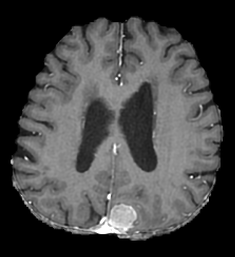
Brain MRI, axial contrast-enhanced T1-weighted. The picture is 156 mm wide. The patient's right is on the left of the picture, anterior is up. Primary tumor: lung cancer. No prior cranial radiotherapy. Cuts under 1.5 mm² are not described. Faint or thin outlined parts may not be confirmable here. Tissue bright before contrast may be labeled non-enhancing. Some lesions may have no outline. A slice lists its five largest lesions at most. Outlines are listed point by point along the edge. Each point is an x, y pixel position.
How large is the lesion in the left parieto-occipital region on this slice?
About 21 × 20 mm.
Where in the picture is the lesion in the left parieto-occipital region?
Outline 121,204 132,206 137,215 134,227 125,234 115,233 108,225 111,209.